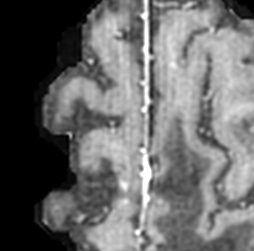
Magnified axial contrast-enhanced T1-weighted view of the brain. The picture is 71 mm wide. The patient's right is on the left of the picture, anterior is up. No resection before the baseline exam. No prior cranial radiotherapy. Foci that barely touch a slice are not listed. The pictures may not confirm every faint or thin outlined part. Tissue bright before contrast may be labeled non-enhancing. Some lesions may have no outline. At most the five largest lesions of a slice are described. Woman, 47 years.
- An enhancing metastasis, 4 mm, lies in the paramedian frontal region.